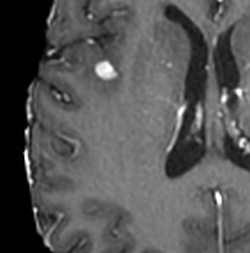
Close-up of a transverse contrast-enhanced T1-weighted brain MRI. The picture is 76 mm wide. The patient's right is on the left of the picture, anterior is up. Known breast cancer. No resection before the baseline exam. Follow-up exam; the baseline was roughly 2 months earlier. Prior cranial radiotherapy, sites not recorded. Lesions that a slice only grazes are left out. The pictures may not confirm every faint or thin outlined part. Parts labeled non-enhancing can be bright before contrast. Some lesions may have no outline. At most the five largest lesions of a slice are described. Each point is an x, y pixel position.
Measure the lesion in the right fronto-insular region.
About 8 × 6 mm.
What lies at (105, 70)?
An enhancing nodule in the right fronto-insular region measures 8 × 6 mm.